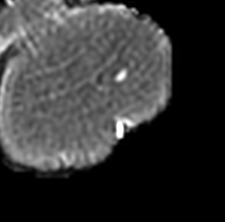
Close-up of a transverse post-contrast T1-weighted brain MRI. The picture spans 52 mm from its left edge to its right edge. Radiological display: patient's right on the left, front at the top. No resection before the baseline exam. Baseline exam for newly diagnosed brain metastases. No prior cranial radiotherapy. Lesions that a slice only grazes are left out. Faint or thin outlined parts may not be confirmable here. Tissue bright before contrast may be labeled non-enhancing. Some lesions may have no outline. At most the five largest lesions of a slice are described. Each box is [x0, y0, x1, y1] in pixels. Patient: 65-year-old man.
- An enhancing lesion in the left cerebellar hemisphere measures 4 mm. In the picture: box [114, 69, 127, 84].